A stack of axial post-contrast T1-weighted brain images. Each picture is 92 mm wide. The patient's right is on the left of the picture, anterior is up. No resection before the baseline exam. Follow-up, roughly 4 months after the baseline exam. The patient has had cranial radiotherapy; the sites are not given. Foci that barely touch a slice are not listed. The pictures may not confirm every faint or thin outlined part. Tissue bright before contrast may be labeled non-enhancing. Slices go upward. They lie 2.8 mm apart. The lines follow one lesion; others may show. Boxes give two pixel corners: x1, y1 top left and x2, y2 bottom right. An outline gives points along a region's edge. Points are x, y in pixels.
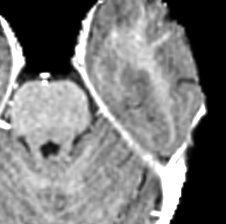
Slice 1: the lesion has no outline here.
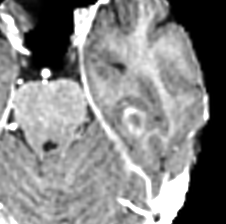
Slice 2: 13 × 10 mm, outline 129,106 142,108 146,112 146,132 139,137 133,136 125,126 123,115.
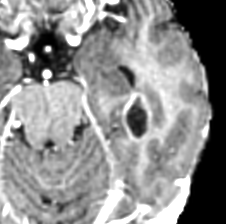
Slice 3: 19 × 13 mm, with a non-enhancing core, outline 132,96 146,98 153,114 150,135 139,143 130,140 122,122 122,111.
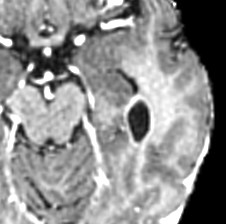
Slice 4: 22 × 14 mm, with a non-enhancing core, outline 137,92 151,101 156,113 156,129 141,149 130,143 123,127 125,105.
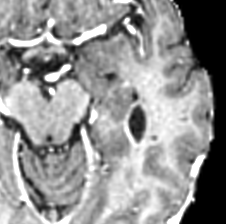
Slice 5: 20 × 12 mm, with a non-enhancing core, outline 140,99 153,109 153,133 143,147 135,148 125,136 123,122 129,106.
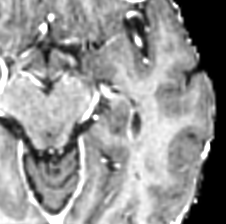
Slice 6: 16 × 11 mm, with a non-enhancing core, outline 142,104 150,112 151,130 149,137 136,144 127,137 125,124 130,109.
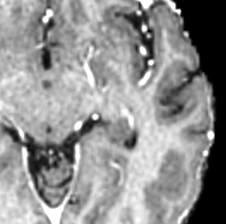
Slice 7: 3 mm, faint, box x1=137 y1=119 x2=141 y2=127.
There is a centrally non-enhancing metastasis in the left temporal lobe. Overall size: 22 × 14 mm axially, 15 mm craniocaudally; volume 2.3 mL. About 37% of the lesion does not enhance.